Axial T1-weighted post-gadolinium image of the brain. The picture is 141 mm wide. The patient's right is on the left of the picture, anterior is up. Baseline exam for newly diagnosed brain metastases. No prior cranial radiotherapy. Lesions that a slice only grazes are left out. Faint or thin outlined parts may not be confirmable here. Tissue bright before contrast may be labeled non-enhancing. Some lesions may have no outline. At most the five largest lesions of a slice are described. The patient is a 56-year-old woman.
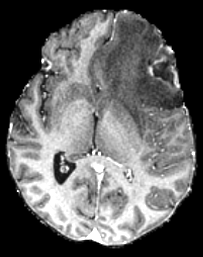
Postoperative cavity in the left frontal lobe, 26 × 20 mm. Enhancement along the surgical cavity, 14 × 5 mm in two parts, lies in the left fronto-insular region.